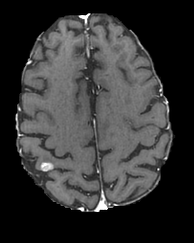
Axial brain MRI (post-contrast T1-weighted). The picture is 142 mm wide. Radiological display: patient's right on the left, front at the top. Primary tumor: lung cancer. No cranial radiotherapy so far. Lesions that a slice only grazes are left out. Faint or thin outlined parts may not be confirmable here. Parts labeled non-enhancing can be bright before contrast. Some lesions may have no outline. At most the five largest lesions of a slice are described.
In the right parietal lobe there is a metastasis, 11 × 7 mm.